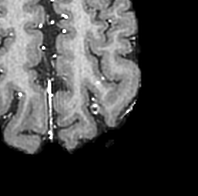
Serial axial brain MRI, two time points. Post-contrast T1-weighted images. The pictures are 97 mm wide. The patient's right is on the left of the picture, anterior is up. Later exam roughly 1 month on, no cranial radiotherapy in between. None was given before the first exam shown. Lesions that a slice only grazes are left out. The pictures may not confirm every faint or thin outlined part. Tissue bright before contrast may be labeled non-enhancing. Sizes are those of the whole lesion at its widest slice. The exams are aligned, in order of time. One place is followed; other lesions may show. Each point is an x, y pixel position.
First exam: 6 × 5 mm, 0.06 mL, (95, 108).
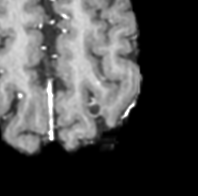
Second exam: 9 × 8 mm, 0.23 mL, faint, (94, 109).
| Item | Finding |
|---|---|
| Lesion | lesion in the left frontal lobe |
| Second exam | has grown from 6 to 9 mm |